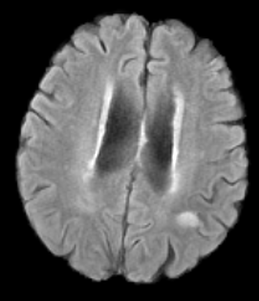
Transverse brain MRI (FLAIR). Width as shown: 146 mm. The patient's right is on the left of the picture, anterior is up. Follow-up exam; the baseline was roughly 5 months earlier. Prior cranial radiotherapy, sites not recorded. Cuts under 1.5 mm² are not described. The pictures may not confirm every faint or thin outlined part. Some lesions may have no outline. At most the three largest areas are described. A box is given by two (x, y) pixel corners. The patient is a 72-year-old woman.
Findings: Edema of 13 × 10 mm is seen at this level, with no outlined lesion in it. Extent of the bright signal: box (177, 211)-(199, 227).